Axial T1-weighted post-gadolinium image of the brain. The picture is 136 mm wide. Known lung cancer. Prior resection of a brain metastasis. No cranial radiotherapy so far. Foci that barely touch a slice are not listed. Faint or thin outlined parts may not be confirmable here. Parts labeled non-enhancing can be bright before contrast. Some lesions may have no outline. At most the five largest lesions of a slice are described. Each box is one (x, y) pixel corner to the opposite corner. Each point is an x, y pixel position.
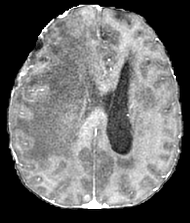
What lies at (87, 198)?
In the right parieto-occipital region there is an enhancing nodule, 6 × 6 mm.
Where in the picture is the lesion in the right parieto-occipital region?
Box (84, 194) to (91, 202).